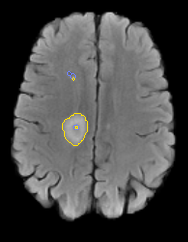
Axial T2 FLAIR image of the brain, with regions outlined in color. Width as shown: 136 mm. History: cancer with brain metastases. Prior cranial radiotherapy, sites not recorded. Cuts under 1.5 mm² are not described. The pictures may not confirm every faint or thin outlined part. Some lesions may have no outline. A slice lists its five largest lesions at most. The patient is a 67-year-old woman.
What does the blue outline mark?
A metastasis in the right frontal lobe measures 6 × 3 mm. There is a metastasis in the right frontoparietal region, measuring 3 mm.
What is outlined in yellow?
FLAIR-bright signal (edema or treatment change), covering 2.9 cm² of this slice.